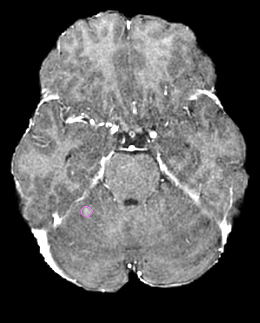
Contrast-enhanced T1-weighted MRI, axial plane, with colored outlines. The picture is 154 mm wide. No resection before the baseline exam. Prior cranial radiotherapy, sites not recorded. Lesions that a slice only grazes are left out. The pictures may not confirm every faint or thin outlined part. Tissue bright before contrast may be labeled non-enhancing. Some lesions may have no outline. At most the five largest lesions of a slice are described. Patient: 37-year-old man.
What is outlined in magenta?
There is an enhancing lesion near the tentorium on the right, measuring 6 × 6 mm.